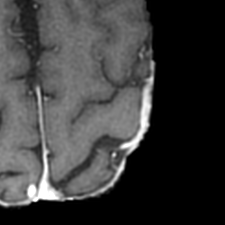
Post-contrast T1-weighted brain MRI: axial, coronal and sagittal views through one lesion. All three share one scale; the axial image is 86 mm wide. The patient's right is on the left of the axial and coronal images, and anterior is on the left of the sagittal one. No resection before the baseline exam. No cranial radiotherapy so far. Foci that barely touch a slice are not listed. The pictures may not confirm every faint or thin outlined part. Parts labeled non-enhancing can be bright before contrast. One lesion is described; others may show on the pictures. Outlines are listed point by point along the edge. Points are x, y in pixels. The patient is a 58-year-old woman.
Axial: 29 mm long and up to 4 mm thick, outline (151, 77) (154, 81) (151, 92) (152, 108) (149, 114) (149, 128) (139, 146) (135, 150) (128, 150) (124, 144) (130, 141) (141, 128) (143, 92) (146, 80).
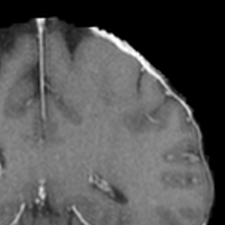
Coronal: 32 mm long and up to 4 mm thick, outline (91, 27) (104, 29) (107, 32) (114, 34) (123, 42) (128, 42) (131, 47) (139, 51) (148, 60) (150, 65) (155, 68) (155, 71) (159, 76) (155, 77) (151, 75) (143, 68) (140, 61) (126, 52) (121, 51) (107, 38) (96, 35).
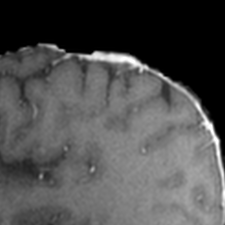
Sagittal: 25 mm long and up to 4 mm thick, outline (94, 51) (128, 53) (145, 65) (134, 68) (125, 60) (122, 62) (116, 60) (88, 60) (86, 57) (80, 55) (88, 55).
- The images show a plaque-like enhancing deposit over the left frontoparietal region.
- It extends over 29 mm in the axial plane and 19 mm in height; volume 1.2 mL.